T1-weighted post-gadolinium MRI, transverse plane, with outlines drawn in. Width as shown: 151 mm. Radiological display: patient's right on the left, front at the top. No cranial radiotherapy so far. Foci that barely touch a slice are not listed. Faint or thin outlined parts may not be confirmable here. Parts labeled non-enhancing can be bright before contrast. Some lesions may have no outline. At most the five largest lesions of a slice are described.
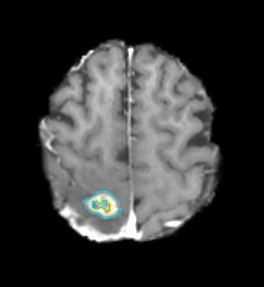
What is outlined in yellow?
Postoperative cavity in the right frontoparietal region, 12 × 8 mm.
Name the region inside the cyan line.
Enhancement along the surgical cavity in the right frontoparietal region measures 22 mm long and up to 6 mm thick.